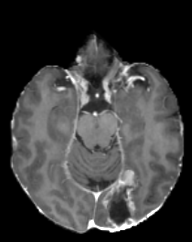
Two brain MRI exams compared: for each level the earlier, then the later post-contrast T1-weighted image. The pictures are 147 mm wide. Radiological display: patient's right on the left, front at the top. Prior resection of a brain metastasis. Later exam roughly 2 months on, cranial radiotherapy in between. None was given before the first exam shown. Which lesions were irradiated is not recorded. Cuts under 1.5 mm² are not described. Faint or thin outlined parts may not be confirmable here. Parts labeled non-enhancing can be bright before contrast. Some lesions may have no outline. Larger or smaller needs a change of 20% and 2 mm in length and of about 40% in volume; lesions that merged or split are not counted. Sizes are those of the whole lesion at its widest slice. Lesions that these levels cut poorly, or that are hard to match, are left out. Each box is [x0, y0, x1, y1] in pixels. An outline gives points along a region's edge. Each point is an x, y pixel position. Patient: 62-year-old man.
Level 1, earlier: enhancing tissue at the cavity margin near the tentorium on the left, 38 mm, parts at (117, 185) and outline 126,170 134,170 135,171 135,180 134,181 134,183 132,184 132,176 134,174 134,172 133,171 129,171 128,172 128,173 127,173 126,174 126,180 125,181 125,182 123,182 123,173 124,173 and box [126, 188, 134, 195]; enhancement along the surgical cavity near the tentorium on the left, 4 mm, box [132, 210, 134, 213].
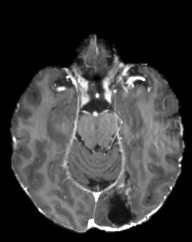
Level 1, later: the enhancement along the surgical cavity near the tentorium on the left decreased from 38 to 14 mm (volume 1.6 to 0.21 mL), box [117, 185, 132, 198]; the enhancing tissue at the cavity margin near the tentorium on the left is no longer outlined (previously 4 mm).
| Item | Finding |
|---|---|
| Changes | one smaller, one no longer outlined |